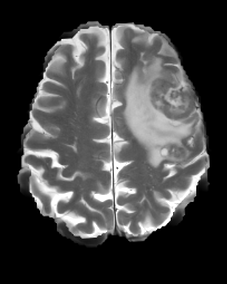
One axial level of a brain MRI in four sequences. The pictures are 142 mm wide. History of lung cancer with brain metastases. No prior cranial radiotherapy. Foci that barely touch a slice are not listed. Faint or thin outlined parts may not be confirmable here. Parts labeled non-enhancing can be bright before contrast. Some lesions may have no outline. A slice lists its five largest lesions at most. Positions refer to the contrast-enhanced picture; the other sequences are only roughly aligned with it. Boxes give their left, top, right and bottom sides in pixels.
T2-weighted image.
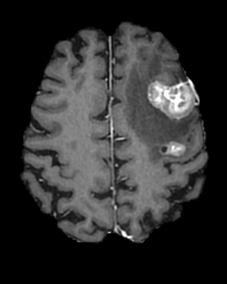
Contrast-enhanced T1-weighted image.
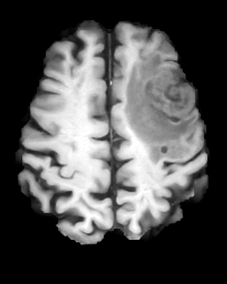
Unenhanced T1-weighted image.
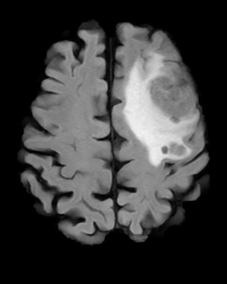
FLAIR image.
This slice shows two metastases. There is an enhancing lesion in the left frontal lobe, measuring 35 × 29 mm. It is partly non-enhancing. Bright T2/FLAIR signal (edema) of 72 × 48 mm surrounds it. Position: box left=147, top=72, right=200, bottom=122. A metastasis in the left frontoparietal region measures 18 × 11 mm. A small part of it does not enhance. It shares the same area of edema. Position: box left=158, top=142, right=186, bottom=157.